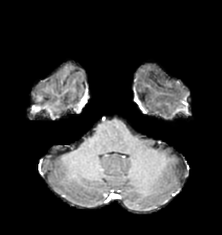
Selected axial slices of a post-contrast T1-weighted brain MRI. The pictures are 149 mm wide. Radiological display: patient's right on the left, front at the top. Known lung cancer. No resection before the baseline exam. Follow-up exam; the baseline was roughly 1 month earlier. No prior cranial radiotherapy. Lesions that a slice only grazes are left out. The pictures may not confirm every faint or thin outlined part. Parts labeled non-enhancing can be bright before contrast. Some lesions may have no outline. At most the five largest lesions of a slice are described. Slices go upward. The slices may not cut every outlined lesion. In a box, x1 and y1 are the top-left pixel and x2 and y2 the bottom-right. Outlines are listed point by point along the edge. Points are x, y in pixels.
Slice 1: Enhancing nodule in the cerebellum near the midline, 4 mm.
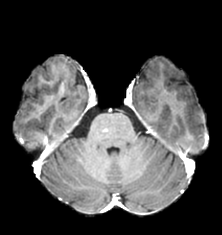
Slice 2: Faint lesion in the brainstem, 5 mm, (105, 130).
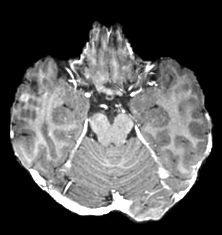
Slice 3: Metastasis in the right temporal lobe, 7 × 6 mm; enhancing lesion in the right temporal lobe, 4 mm.
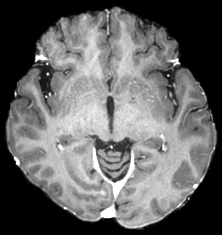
Slice 4: Metastasis in the right frontal lobe, 3 mm; metastasis near the tentorium on the right, 5 × 3 mm.
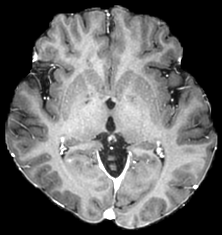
Slice 5: Enhancing metastasis in the right cerebral hemisphere, 5 mm.
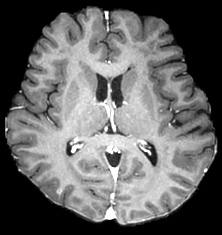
Slice 6: Enhancing lesion in the right parieto-occipital region, 6 × 4 mm.
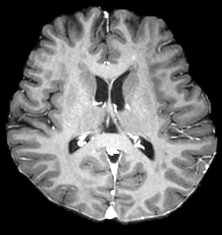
Slice 7: Lesion in the left frontal lobe, 4 mm, (134, 56).
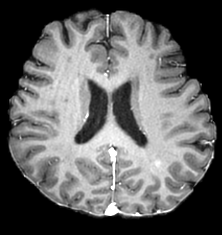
Slice 8: Metastasis in the left parietal lobe, 9 × 6 mm.
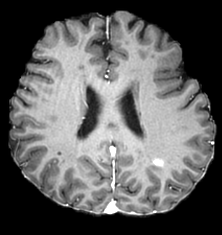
Slice 9: Faint lesion in the right cerebral hemisphere, 8 × 5 mm, (103, 158); metastatic lesion in the left parietal lobe, 8 × 6 mm.
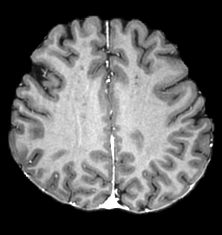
Slice 10: Enhancing metastasis in the right frontoparietal region, 5 mm; enhancing nodule in the paramedian parietal region, 3 mm.
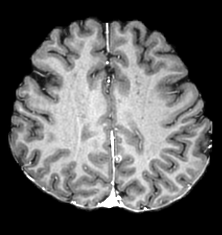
Slice 11: Enhancing metastasis in the right frontoparietal region, 2 mm; enhancing nodule in the paramedian parietal region, 6 × 5 mm.
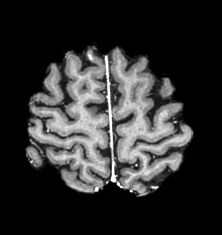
Slice 12: Metastasis in the right frontal lobe, 5 mm; enhancing nodule in the left frontal lobe, 7 × 5 mm.
Outlined metastases on these slices: 15. The largest by volume, 9 × 6 mm, is in the left parietal lobe.